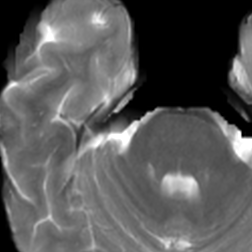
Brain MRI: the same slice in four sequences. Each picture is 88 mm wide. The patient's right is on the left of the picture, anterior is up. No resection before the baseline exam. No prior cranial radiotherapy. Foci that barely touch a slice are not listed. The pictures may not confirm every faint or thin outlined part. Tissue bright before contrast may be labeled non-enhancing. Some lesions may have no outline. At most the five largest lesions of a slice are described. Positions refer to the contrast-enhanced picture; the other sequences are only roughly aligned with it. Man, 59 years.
T2-weighted image.
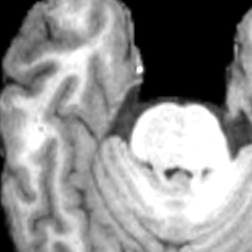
Unenhanced T1-weighted image.
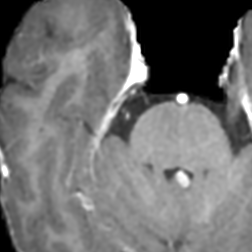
Post-contrast T1-weighted image.
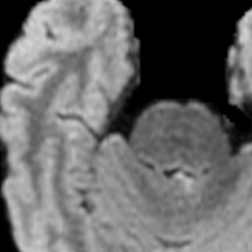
T2 FLAIR image.
{"lesion 1": "enhancing nodule near the midline, 8 × 6 mm"}